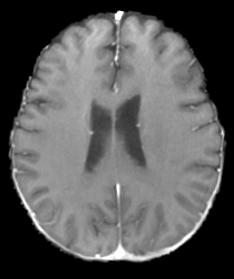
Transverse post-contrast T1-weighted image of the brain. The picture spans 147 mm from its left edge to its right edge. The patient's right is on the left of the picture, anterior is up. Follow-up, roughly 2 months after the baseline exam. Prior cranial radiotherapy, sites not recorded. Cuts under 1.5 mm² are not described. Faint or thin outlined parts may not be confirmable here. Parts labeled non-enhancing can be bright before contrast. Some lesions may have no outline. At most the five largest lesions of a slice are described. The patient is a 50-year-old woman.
{"lesions on this slice": 2, "lesion 1": "plaque-like enhancing deposit over the right parieto-occipital region, 70 mm long and up to 4 mm thick", "lesion 2": "plaque-like enhancing deposit over the left cerebral hemisphere, 71 mm long and up to 5 mm thick"}